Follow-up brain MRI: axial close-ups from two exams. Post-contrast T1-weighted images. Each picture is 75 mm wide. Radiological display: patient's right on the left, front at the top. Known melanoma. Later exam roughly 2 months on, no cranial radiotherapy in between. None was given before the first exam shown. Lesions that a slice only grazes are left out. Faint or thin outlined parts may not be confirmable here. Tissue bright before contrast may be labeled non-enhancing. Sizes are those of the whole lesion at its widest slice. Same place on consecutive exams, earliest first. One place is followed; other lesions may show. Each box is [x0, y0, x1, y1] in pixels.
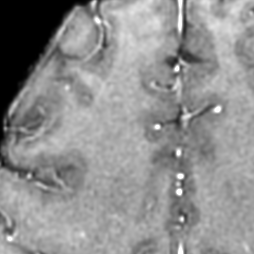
First exam: 2 mm, 0.006 mL, box [64, 85, 69, 91].
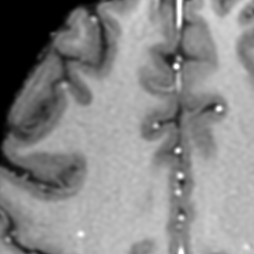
Second exam: 4 mm, 0.02 mL, faint, box [61, 82, 70, 92].
{"lesion": "metastasis in the right frontal lobe", "second exam": "measures 4 mm, previously 2 mm (volume 0.006 to 0.02 mL)"}